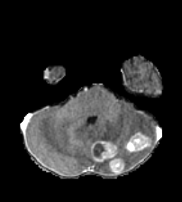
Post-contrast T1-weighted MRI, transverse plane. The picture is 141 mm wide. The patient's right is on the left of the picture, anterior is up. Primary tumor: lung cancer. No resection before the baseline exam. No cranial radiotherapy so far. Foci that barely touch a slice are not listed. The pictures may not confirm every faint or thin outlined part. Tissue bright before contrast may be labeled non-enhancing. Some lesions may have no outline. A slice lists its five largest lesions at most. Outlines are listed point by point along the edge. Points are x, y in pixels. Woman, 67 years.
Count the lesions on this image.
Two: 33 × 22 mm in the left cerebellar hemisphere and 21 × 15 mm in the left posterior fossa.
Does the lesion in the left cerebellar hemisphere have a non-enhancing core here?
Yes, a non-enhancing core is outlined in it.
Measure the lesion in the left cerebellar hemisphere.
About 33 × 22 mm.